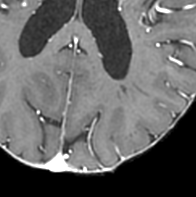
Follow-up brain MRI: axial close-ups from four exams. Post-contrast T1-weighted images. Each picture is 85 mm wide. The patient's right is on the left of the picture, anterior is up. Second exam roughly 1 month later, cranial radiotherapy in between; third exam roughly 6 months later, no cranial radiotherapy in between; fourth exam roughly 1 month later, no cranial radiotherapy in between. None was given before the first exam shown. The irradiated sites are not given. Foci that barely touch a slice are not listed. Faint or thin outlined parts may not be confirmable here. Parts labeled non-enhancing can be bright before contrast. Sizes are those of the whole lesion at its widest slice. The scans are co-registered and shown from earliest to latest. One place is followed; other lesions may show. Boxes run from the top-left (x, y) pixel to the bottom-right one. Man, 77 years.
First exam: no lesion outlined at this place.
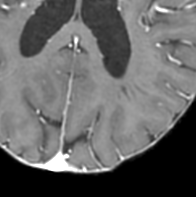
Second exam: no lesion outlined at this place.
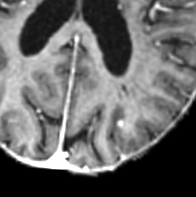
Third exam: 5 × 3 mm, 0.05 mL, box (116, 119) to (124, 127).
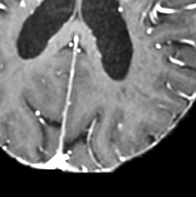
Fourth exam: 4 mm, 0.02 mL, box (117, 124) to (123, 132).
Findings: A lesion in the left parieto-occipital region is followed. On the second exam, it has no outline yet. On the third exam, it has newly appeared (5 mm). On the fourth exam, it measures 4 mm against 5 mm before (volume 0.05 to 0.02 mL).
Impression: New lesion in the left parieto-occipital region.